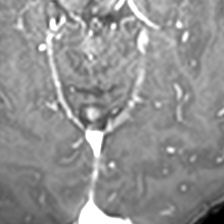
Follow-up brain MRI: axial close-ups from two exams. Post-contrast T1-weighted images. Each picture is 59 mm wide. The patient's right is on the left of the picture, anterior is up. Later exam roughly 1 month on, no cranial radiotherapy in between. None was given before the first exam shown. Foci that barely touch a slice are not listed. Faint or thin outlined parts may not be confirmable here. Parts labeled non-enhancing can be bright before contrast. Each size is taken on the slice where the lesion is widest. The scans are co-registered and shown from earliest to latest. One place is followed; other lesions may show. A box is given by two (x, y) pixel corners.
First exam: 5 mm, 0.05 mL, box (85, 105)-(100, 121).
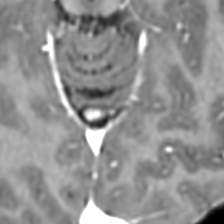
Second exam: 5 × 4 mm, 0.02 mL, box (84, 108)-(103, 119).
A metastasis near the midline is followed. On the second exam, it measures 5 mm against 5 mm before (volume 0.05 to 0.02 mL).